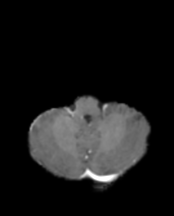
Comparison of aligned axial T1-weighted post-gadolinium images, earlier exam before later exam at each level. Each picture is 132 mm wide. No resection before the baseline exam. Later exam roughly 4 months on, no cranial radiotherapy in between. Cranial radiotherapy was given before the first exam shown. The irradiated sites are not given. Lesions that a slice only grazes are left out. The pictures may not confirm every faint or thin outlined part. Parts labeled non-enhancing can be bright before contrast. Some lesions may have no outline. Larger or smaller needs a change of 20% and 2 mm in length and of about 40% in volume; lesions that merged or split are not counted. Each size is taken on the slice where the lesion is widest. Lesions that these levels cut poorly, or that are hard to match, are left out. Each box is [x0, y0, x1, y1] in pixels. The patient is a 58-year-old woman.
Level 1, earlier: no lesion outlined.
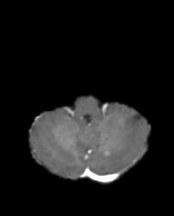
Level 1, later: the lesion in the left cerebellar hemisphere has newly appeared (6 mm), box [104, 151, 110, 156].
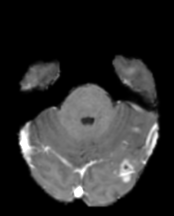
Level 2, earlier: lesion near the tentorium on the left, 22 mm.
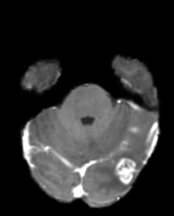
Level 2, later: the lesion near the tentorium on the left measures 22 mm, previously 22 mm (volume 2.1 to 3.0 mL).
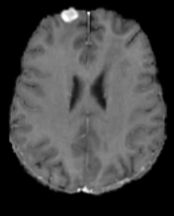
Level 3, earlier: lesion in the right frontal lobe, 15 mm.
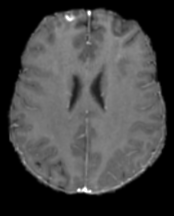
Level 3, later: the lesion in the right frontal lobe decreased from 15 to 10 mm (volume 1.1 to 0.40 mL).
Findings: Among the lesions described: one smaller and one new.